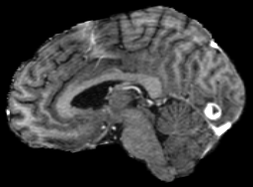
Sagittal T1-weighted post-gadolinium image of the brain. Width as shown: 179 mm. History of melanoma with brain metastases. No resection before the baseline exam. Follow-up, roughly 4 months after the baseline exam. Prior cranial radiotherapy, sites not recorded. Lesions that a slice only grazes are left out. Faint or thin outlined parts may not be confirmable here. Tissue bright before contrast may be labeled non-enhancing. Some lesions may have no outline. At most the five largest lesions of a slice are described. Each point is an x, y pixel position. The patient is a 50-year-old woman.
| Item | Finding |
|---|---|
| Lesion 1 | metastatic lesion near the tentorium on the right, 14 × 14 mm, non-enhancing center; (212, 110) |